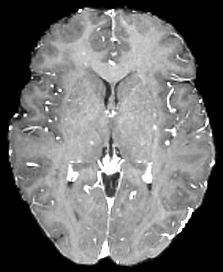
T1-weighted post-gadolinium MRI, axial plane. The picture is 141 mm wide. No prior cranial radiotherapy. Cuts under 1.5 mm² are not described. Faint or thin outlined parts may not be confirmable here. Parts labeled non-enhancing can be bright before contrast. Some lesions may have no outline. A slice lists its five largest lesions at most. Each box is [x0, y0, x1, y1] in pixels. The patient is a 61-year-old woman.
{"lesion 1": "poorly enhancing lesion in the right frontal lobe, 2 mm; box [82, 52, 85, 55]", "lesion 2": "metastasis in the right deep gray matter, 3 mm; box [90, 141, 93, 145]", "lesion 3": "metastasis in the paramedian parieto-occipital region, 3 mm; box [116, 208, 120, 212]", "lesion 4": "enhancing nodule in the left deep gray matter, 3 mm; box [153, 125, 156, 130]", "lesion 5": "enhancing metastasis in the left temporoparietal region, 3 mm; box [196, 136, 200, 138]"}